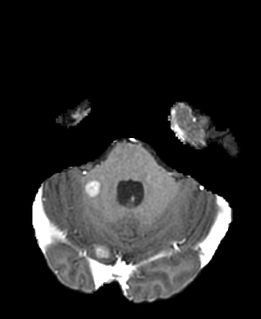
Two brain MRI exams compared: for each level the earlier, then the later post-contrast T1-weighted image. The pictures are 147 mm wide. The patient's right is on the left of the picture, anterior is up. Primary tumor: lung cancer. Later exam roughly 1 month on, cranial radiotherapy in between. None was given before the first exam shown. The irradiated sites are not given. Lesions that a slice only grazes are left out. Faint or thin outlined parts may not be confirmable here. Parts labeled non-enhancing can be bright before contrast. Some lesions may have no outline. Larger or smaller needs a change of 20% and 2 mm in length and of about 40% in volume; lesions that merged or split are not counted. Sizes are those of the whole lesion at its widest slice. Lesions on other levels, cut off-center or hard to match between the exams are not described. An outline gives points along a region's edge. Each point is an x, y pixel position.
Level 1, earlier: lesion in the right cerebellar hemisphere, 10 mm; lesion near the tentorium on the right, 12 mm.
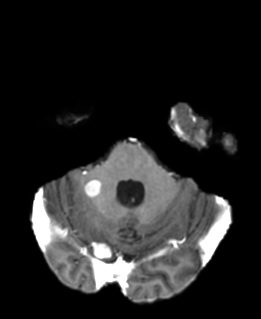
Level 1, later: the lesion in the right cerebellar hemisphere measures 12 mm against 10 mm before (volume 0.50 to 0.66 mL); the lesion near the tentorium on the right measures 14 mm against 12 mm before (volume 0.42 to 0.62 mL).
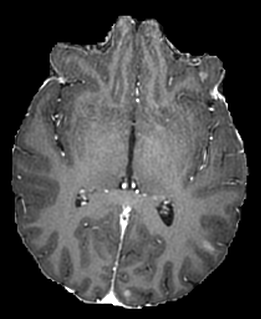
Level 2, earlier: lesion in the paramedian occipital region, 5 mm, outline 126,289 130,289 131,291 131,296 126,298 123,295; lesion in the left frontal lobe, 6 mm, outline 200,71 204,71 208,74 206,80 200,79 198,74.
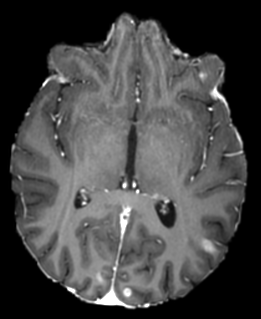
Level 2, later: the lesion in the paramedian occipital region measures 7 mm, previously 5 mm (volume 0.05 to 0.10 mL), outline 125,286 129,286 132,290 132,295 131,295 129,298 125,298 124,296 122,295 122,290; the lesion in the left frontal lobe is about the same size (6 and 6 mm), outline 199,71 206,72 208,77 201,80 198,77.
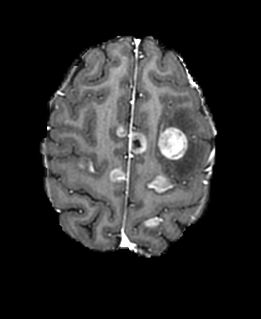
Level 3, earlier: lesion in the left frontal lobe, 20 mm, outline 169,127 182,130 188,139 186,153 178,161 165,158 158,147 160,133; lesion in the left frontal lobe, 14 mm, outline 157,174 163,174 167,177 172,183 172,189 160,194 152,189 149,189 148,183 150,183; lesion in the right frontal lobe, 11 mm, outline 115,168 121,168 126,173 126,180 116,183 111,182 109,174 111,170; lesion in the left frontal lobe, 13 mm, outline 134,132 140,132 147,138 148,147 143,154 134,154 131,151 131,135; lesion in the left frontoparietal region, 12 mm, outline 154,217 162,218 163,222 155,228 147,228 144,226 143,223 148,218.
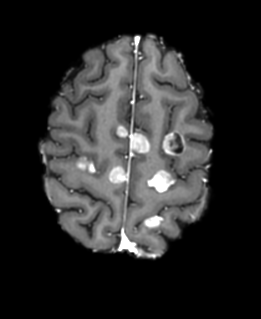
Level 3, later: the lesion in the left frontal lobe decreased from 20 to 15 mm, outline 170,133 179,133 183,137 186,152 181,157 167,156 162,151 164,136; the lesion in the left frontal lobe measures 17 mm, previously 14 mm (volume 1.1 to 1.7 mL), outline 159,170 169,173 174,180 174,184 164,193 157,193 152,188 149,188 147,186 147,182; the lesion in the right frontal lobe measures 13 mm against 11 mm before (volume 0.58 to 0.85 mL), outline 113,167 122,167 124,169 127,174 127,180 124,183 112,184 109,182 108,173; the lesion in the left frontal lobe measures about the same, 13 mm, outline 136,133 145,136 149,141 151,145 151,150 149,153 138,154 133,151 131,138; the lesion in the left frontoparietal region measures 13 mm against 12 mm before (volume 0.42 to 0.51 mL), outline 152,216 162,217 163,222 159,228 149,229 144,226 144,220.
Among the lesions described: one smaller and two stable.